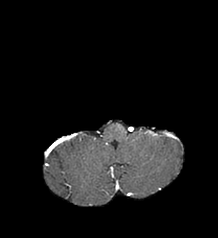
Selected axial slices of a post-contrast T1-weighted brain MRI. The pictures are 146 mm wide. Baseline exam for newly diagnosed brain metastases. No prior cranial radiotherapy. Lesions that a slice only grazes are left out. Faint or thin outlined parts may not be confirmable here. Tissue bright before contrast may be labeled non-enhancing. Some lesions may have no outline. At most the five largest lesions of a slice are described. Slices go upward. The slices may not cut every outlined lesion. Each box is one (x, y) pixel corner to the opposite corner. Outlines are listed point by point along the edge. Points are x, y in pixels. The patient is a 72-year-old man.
Slice 1: No lesion marked on this slice.
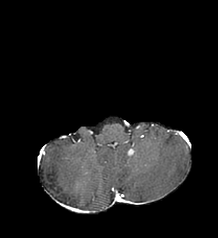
Slice 2: Enhancing nodule in the left cerebellar hemisphere, 6 × 5 mm.
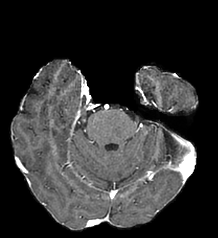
Slice 3: No lesion marked on this slice.
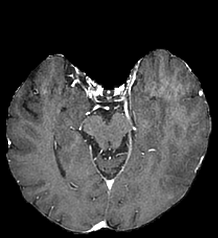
Slice 4: No metastasis is outlined at this level.
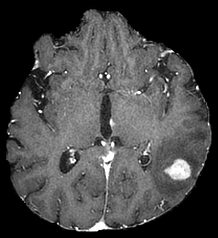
Slice 5: Enhancing lesion near the midline, 6 × 4 mm; metastasis in the left temporoparietal region, 19 × 16 mm.
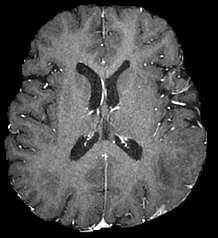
Slice 6: Enhancing metastasis in the left parieto-occipital region, 9 × 3 mm.
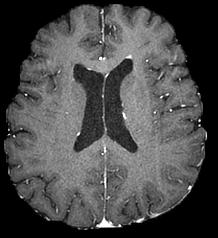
Slice 7: Enhancing lesion in the left fronto-insular region, 5 mm.
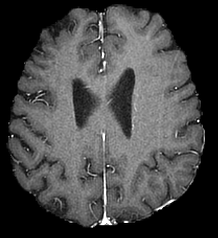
Slice 8: No metastasis recorded here.
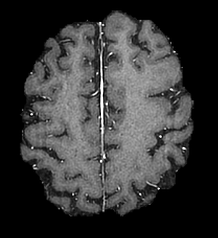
Slice 9: No metastasis recorded here.
The exam shows five outlined metastases, 2.6 mL in all. The largest by volume, 19 × 16 mm, is in the left temporoparietal region. Supratentorial: four; infratentorial: one.